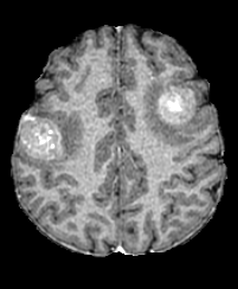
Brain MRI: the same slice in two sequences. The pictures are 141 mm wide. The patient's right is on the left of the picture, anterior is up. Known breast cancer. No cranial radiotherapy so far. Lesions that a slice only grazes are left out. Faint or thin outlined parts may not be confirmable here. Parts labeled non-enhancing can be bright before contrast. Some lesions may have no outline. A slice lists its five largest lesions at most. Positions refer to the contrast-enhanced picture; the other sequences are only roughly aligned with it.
Contrast-enhanced T1-weighted image.
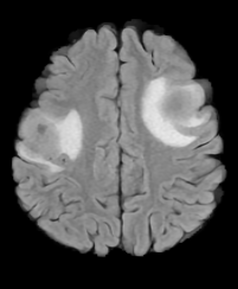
T2 FLAIR image.
Findings: Two metastases lie at this level. There is an enhancing metastasis in the right frontoparietal region, measuring 33 × 26 mm. A small part of it does not enhance. Bright T2/FLAIR signal (edema) of 39 × 24 mm is outlined beside it. An enhancing metastasis in the left frontal lobe measures 26 × 24 mm. Bright T2/FLAIR signal (edema) of 44 × 41 mm surrounds it.
Impression: Multiple brain metastases.